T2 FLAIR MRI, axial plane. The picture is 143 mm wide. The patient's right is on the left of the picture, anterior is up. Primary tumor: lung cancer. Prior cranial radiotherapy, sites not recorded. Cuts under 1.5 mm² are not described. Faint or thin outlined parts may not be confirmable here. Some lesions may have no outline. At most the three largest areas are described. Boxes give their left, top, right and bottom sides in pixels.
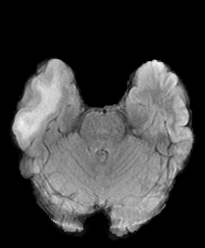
- Edema of 51 × 22 mm surrounds a 5 mm lesion in the right temporal lobe. Extent of the bright signal: box left=14, top=76, right=61, bottom=140.